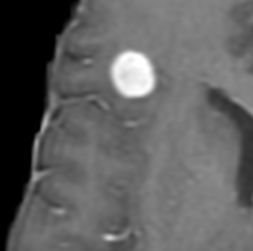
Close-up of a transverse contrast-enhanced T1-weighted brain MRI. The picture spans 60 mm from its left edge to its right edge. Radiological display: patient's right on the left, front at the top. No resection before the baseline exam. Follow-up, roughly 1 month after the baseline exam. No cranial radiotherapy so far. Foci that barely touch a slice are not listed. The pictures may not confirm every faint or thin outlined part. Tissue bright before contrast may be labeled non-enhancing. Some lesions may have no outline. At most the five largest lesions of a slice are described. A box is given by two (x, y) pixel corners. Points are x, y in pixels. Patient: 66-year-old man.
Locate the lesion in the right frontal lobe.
Box (106, 46)-(157, 100).
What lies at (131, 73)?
In the right frontal lobe there is a metastatic lesion, 13 × 12 mm.
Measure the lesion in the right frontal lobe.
About 13 × 12 mm.